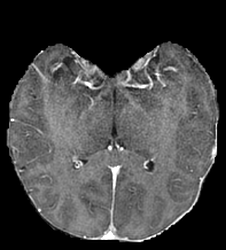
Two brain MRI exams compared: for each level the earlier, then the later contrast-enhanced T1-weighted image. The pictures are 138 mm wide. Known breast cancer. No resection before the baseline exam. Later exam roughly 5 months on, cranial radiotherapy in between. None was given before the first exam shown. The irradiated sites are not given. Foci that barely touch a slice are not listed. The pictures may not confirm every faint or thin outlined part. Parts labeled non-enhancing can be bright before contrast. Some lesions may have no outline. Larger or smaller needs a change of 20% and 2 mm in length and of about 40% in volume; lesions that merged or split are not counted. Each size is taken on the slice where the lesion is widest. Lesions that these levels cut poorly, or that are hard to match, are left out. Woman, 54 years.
Level 1, earlier: lesion over the left cerebral hemisphere, 124 mm.
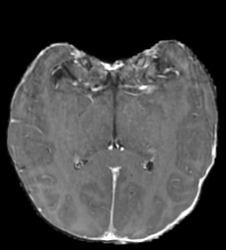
Level 1, later: the lesion over the left cerebral hemisphere measures 119 mm against 124 mm before (volume 12 to 27 mL).
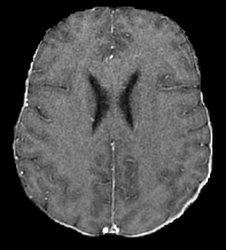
Level 2, earlier: lesion over the left cerebral hemisphere, 124 mm; lesion over the right cerebral hemisphere, 77 mm.
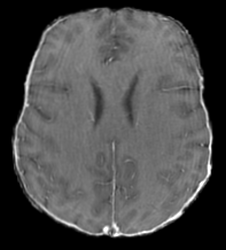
Level 2, later: the lesion over the left cerebral hemisphere measures 119 mm against 124 mm before (volume 12 to 27 mL); the lesion over the right cerebral hemisphere has a volume of 21 mL, previously 5.3 mL.
Findings: Lesions described: two.